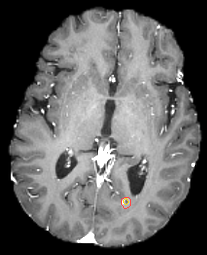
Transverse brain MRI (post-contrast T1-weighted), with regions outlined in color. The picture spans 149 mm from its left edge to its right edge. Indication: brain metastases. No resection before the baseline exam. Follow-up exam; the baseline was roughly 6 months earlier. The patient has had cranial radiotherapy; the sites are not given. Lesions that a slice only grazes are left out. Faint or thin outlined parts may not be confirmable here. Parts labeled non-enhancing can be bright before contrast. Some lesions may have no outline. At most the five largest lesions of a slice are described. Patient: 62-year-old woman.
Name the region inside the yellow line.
The non-enhancing core, 4 mm.
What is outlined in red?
A lesion in the left occipital lobe measures 8 × 7 mm.